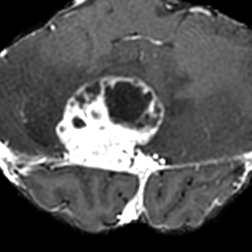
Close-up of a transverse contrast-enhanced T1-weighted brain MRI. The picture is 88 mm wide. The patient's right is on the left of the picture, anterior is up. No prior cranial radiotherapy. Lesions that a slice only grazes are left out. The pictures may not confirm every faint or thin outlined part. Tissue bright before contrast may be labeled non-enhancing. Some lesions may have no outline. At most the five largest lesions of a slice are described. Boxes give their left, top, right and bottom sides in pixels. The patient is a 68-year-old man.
- In the medial cerebellum, mostly on the right there is a ring-enhancing lesion, 39 × 33 mm. It is partly non-enhancing. Position: box left=55, top=75, right=164, bottom=172.